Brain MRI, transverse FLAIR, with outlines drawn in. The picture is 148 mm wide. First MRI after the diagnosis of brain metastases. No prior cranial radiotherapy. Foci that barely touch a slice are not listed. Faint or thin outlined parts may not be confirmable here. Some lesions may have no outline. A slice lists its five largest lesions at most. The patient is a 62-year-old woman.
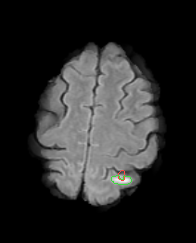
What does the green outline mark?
FLAIR-bright signal (edema), covering 0.6 cm² of this slice.
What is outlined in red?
There is a lesion in the left parietal lobe, measuring 7 × 5 mm.